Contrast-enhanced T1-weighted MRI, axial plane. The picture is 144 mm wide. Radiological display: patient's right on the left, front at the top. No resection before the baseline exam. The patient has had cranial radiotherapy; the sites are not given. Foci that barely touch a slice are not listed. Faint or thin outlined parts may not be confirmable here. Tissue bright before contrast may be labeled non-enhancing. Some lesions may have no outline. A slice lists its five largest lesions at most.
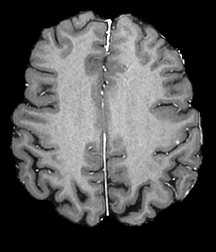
{"lesion 1": "enhancing metastasis in the left frontoparietal region, 3 mm"}